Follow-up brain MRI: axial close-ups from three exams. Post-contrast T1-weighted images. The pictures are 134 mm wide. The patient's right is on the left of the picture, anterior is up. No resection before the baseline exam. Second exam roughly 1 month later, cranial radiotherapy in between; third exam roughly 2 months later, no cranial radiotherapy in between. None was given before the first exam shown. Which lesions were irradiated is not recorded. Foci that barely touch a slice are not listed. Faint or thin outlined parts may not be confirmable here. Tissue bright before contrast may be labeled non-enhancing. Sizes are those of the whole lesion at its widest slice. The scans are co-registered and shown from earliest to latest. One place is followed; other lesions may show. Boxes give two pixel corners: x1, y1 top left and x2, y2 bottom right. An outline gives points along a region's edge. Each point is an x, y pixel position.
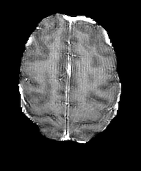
First exam: 46 mm across, 3.8 mL in three parts, parts at outline 20,83 21,88 22,89 22,97 23,98 24,105 25,106 26,111 29,115 31,116 31,118 32,120 30,120 30,119 28,118 23,112 22,112 22,108 21,107 21,95 19,91 19,87 18,86 and box x1=25 y1=35 x2=32 y2=47.
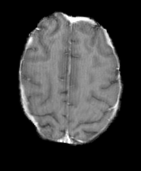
Second exam: 126 mm across, 17 mL in two parts, parts at outline 24,58 23,60 23,65 21,67 21,81 24,83 26,90 25,92 27,94 27,105 29,109 29,112 37,120 38,125 43,133 43,137 38,133 37,128 35,125 27,117 24,112 24,109 22,107 21,102 22,100 21,99 21,89 20,88 20,80 19,79 19,67 21,60 and outline 34,34 34,38 32,41 31,46 27,51 27,53 24,54 24,52 26,50 25,47 26,46 27,41 30,37 30,36.
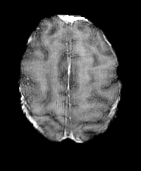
Third exam: 56 mm across, 4.6 mL in four parts, parts at box x1=19 y1=87 x2=23 y2=93 and outline 21,94 22,95 24,94 24,99 25,100 24,107 27,109 27,113 35,120 40,128 42,129 43,134 45,137 29,122 29,120 25,116 24,112 21,109 21,106 23,105 21,104.
Findings: A thin, surface-based enhancing metastasis over the right cerebral hemisphere is followed. On the second exam, it has a volume of 17 mL, previously 3.8 mL. On the third exam, it has a volume of 4.6 mL, previously 17 mL.